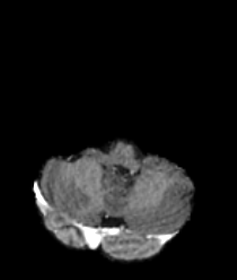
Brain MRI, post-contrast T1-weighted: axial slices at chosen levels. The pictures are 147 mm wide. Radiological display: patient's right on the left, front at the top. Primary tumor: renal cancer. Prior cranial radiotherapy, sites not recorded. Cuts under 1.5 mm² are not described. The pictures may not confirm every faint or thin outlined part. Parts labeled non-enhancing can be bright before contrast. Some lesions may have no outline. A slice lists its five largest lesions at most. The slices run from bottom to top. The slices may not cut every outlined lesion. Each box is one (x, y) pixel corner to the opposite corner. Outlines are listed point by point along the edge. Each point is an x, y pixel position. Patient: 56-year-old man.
Slice 1: No metastasis recorded here.
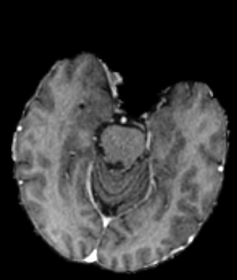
Slice 2: Thin, surface-based enhancing metastasis over the right temporal region, 17 mm long and up to 4 mm thick.
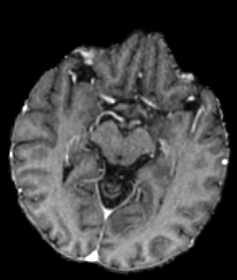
Slice 3: Thin, surface-based enhancing metastasis over the right temporal region, 22 mm from end to end in two parts.
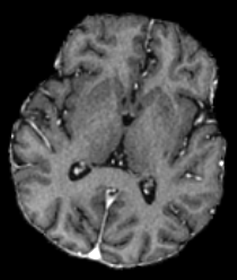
Slice 4: No lesion marked on this slice.
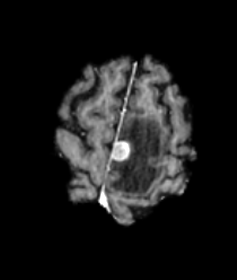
Slice 5: Enhancing metastasis in the left frontal lobe, 15 × 12 mm.
Two metastases are outlined on this exam, with a total volume of 1.8 mL. The largest by volume, 15 × 12 mm, is in the left frontal lobe.